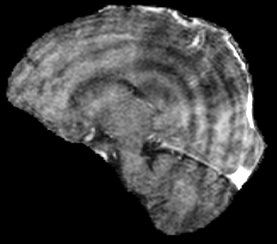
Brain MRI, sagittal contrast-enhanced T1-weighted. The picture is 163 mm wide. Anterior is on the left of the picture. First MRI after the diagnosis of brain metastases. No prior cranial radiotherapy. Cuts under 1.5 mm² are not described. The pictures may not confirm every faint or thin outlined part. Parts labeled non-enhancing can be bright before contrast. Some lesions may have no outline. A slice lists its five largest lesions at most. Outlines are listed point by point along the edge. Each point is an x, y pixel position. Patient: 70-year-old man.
{"cavity": "in the right frontoparietal region, 21 × 10 mm; outline (203, 31) (212, 31) (212, 34) (208, 35) (204, 42) (206, 52) (203, 54) (203, 58) (200, 60) (188, 58) (188, 53) (198, 45) (199, 35)", "lesion 1": "enhancement along the surgical cavity in the right frontoparietal region, 8 × 4 mm; outline (197, 36) (199, 36) (198, 46) (197, 47) (191, 47) (192, 42) (195, 37)"}